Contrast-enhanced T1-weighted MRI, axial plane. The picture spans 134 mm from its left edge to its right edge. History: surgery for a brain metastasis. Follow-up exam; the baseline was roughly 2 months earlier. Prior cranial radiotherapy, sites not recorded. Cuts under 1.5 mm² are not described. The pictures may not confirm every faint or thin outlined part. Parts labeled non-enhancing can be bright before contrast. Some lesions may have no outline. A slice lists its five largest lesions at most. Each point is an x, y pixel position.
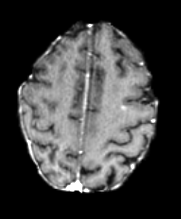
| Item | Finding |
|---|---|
| Lesion 1 | enhancing lesion in the left frontal lobe, 4 mm; (124, 108) |